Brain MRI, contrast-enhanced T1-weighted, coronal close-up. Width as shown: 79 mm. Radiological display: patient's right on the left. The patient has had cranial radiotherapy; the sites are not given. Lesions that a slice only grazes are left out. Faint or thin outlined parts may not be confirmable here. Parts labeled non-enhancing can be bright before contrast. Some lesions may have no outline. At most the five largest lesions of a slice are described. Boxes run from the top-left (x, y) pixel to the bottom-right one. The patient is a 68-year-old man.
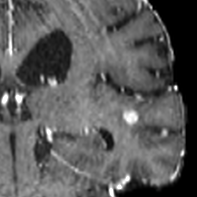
- In the left temporal lobe there is an enhancing metastasis, 8 × 7 mm. In the picture: box (122, 109) to (140, 126).